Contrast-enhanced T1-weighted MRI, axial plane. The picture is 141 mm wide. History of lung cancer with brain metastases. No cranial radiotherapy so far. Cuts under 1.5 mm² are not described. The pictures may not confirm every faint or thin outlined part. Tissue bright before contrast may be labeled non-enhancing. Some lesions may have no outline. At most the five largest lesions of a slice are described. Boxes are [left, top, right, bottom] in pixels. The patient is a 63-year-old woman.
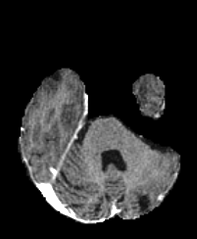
- An enhancing metastasis, 5 × 4 mm, lies in the left cerebellar hemisphere. Location in the picture: box [158, 194, 163, 200].